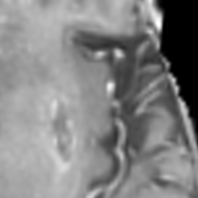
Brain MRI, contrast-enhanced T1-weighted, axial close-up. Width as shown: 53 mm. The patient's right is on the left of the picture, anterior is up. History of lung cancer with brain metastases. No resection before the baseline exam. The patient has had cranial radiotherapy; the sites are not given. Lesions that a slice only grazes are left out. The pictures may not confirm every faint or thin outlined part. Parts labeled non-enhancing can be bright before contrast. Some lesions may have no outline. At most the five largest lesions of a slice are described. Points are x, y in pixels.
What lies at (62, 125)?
A metastatic lesion, 19 × 8 mm, lies in the left deep gray matter. It has a part labeled non-enhancing.
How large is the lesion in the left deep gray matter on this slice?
About 19 × 8 mm.
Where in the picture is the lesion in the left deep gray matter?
(62, 125).